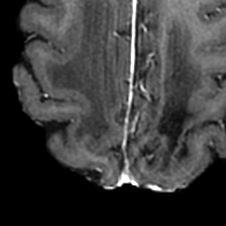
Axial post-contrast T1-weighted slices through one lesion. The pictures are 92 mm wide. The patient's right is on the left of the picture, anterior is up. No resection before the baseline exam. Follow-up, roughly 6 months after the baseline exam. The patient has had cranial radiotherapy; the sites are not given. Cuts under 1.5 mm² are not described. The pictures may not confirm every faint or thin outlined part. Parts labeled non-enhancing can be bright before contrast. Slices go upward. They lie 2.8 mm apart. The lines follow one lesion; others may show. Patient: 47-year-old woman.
Slice 1: the lesion has no outline here.
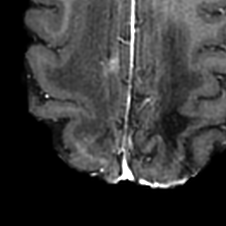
Slice 2: 11 × 6 mm.
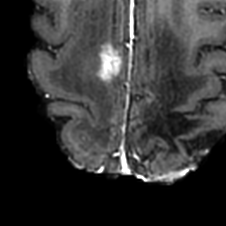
Slice 3: 16 × 11 mm.
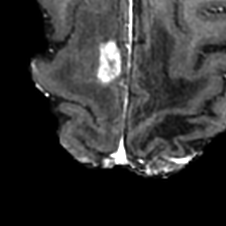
Slice 4: 19 × 12 mm.
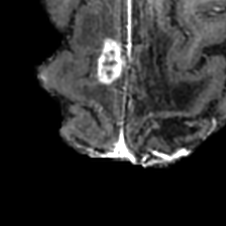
Slice 5: 20 × 13 mm, with a non-enhancing core.
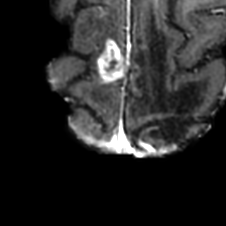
Slice 6: 19 × 13 mm, with a non-enhancing core.
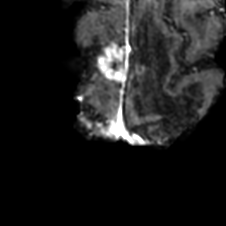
Slice 7: 16 × 13 mm.
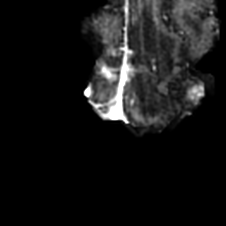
Slice 8: 13 × 8 mm in two parts.
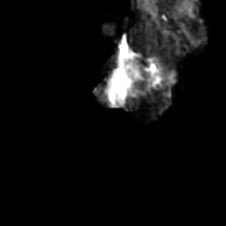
Slice 9: the lesion has no outline here.
Findings: There is a metastasis in the right frontal lobe. It measures 20 × 13 mm in the axial plane and 20 mm in total height, with a volume of 2.4 mL. About 12% of the lesion does not enhance.